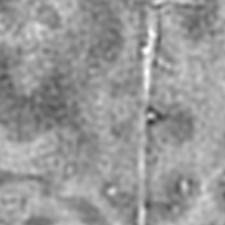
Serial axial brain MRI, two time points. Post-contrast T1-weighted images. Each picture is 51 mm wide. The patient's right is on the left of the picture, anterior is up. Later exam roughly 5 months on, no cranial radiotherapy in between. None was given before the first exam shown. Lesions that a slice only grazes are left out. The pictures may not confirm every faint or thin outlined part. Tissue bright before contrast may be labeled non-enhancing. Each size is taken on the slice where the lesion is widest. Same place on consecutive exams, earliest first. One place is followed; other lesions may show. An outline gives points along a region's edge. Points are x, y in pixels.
First exam: no lesion outlined at this place.
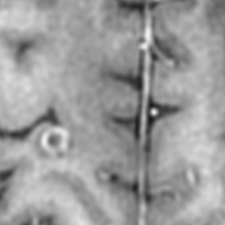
Second exam: 8 × 6 mm, 0.11 mL, faint, outline 55,125 69,129 69,146 48,156 38,138.
Findings: A lesion in the right frontoparietal region is followed. On the second exam, it was not there before and measures 8 mm.
Impression: New lesion in the right frontoparietal region.